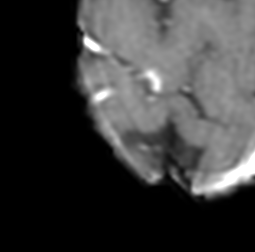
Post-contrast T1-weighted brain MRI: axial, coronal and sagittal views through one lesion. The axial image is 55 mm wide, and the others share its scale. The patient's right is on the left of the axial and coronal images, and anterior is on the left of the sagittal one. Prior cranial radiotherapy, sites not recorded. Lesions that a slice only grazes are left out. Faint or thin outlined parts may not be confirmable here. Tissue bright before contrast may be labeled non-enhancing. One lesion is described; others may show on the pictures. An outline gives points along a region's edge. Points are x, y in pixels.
Axial: 6 × 4 mm, outline 150,66 162,75 163,89 160,94 153,93 152,84 142,77 143,71.
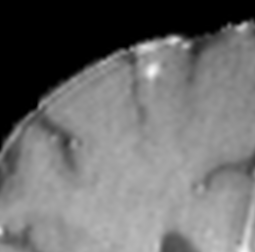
Coronal: 7 × 4 mm, outline 153,57 162,59 163,70 154,85 147,87 142,71.
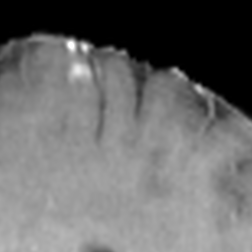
Sagittal: 7 × 6 mm, outline 78,56 88,58 92,64 93,88 66,82 66,67.
- The images show an enhancing metastasis in the right frontoparietal region.
- Overall size: 6 × 4 mm axially, 6 mm craniocaudally; volume 0.08 mL.